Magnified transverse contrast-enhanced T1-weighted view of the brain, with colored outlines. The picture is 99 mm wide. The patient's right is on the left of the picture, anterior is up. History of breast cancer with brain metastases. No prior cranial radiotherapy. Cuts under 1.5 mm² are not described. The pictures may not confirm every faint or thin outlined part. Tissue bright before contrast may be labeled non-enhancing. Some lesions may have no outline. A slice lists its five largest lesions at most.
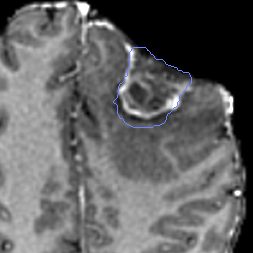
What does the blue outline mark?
There is a surgical cavity in the left frontal lobe, 32 × 31 mm on this slice.